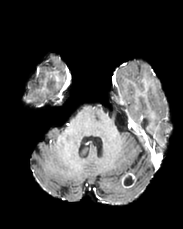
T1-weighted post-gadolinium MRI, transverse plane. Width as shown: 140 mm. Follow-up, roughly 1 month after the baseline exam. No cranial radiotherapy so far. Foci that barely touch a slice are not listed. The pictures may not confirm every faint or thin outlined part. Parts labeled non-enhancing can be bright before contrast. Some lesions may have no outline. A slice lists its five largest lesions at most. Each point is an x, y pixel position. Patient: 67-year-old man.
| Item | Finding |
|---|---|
| Lesion 1 | centrally non-enhancing metastasis in the left cerebellar hemisphere, 14 × 12 mm, rim-enhancing; (128, 180) |